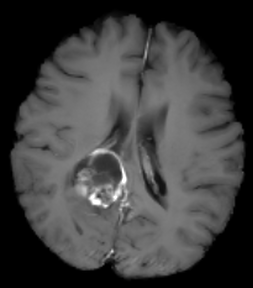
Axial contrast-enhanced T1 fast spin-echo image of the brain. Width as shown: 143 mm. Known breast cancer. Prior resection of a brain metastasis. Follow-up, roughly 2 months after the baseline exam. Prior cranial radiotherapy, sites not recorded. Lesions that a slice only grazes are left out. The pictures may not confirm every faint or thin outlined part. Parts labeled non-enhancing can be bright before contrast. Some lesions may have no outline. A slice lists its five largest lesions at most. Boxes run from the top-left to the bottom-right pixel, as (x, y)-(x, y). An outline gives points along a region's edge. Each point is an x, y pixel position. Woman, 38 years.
Findings: A resection cavity of 29 × 22 mm lies in the right cerebral hemisphere. Position: box (83, 151)-(122, 201). In the right cerebral hemisphere there is enhancing tissue at the cavity margin, 33 × 26 mm in four parts. In the picture: largest parts at outline (92, 165) (96, 165) (98, 167) (98, 171) (94, 173) (88, 173) (87, 179) (94, 181) (94, 183) (99, 188) (98, 195) (106, 198) (108, 201) (110, 201) (110, 205) (105, 206) (101, 204) (95, 204) (93, 201) (90, 200) (89, 187) (88, 186) (83, 188) (80, 177) (81, 172) (83, 168) (90, 168) and box (90, 151)-(100, 160) and outline (105, 148) (113, 148) (116, 152) (120, 153) (127, 171) (126, 181) (120, 185) (120, 194) (115, 200) (111, 200) (110, 193) (116, 188) (116, 184) (122, 175) (122, 171) (115, 155) (110, 152) (103, 152).
Impression: Enhancement along the surgical cavity in the right cerebral hemisphere.